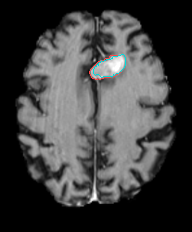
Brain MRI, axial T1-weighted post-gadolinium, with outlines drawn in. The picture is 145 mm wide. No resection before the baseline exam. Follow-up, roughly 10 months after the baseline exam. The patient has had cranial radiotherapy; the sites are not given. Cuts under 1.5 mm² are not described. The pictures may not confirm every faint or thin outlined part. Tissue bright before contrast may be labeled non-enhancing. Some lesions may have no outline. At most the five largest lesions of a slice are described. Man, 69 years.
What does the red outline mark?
A lesion, 30 × 16 mm, lies in the left frontal lobe. It has a part labeled non-enhancing.
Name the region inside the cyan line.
The part labeled non-enhancing, 26 × 14 mm.